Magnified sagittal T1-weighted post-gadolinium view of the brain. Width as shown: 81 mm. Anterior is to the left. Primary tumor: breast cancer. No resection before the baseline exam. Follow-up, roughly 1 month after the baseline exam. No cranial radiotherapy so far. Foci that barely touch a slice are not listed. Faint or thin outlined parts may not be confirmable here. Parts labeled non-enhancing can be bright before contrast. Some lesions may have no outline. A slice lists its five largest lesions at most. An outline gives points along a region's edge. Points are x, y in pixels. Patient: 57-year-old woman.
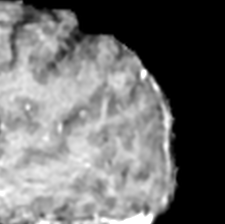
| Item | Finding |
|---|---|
| Lesion 1 | thin, surface-based enhancing metastasis over the right parieto-occipital region, 40 mm from end to end in two parts; parts at outline (151, 78) (155, 80) (156, 83) (161, 88) (161, 95) (160, 96) (156, 95) (154, 88) (151, 85) and outline (162, 103) (170, 112) (170, 162) (172, 165) (170, 187) (164, 183) (166, 168) (164, 165) (164, 137) (161, 135) (164, 130) |